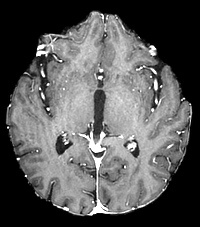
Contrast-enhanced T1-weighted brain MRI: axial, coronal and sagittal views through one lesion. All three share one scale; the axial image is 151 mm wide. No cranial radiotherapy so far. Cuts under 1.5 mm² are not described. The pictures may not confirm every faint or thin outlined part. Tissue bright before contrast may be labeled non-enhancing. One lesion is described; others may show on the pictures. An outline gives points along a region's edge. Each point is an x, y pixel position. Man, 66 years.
Axial: 12 × 8 mm, faint, outline 28,132 36,132 36,137 38,141 38,145 36,146 31,145 30,142 26,138.
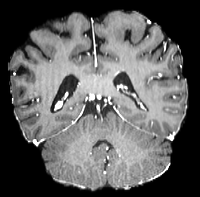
Coronal: 7 × 6 mm, faint, outline 30,92 36,92 37,96 35,98 29,98.
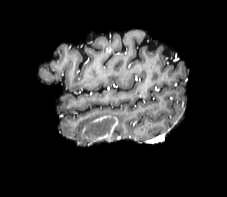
Sagittal: 10 × 5 mm, outline 141,91 147,93 145,98 142,96 137,97 134,94.
Findings: There is an enhancing metastasis in the right temporal lobe. Overall size: 12 × 8 mm axially, 6 mm craniocaudally; volume 0.20 mL. About 24% of the lesion does not enhance.